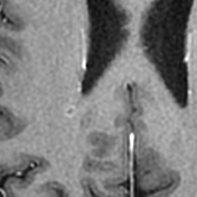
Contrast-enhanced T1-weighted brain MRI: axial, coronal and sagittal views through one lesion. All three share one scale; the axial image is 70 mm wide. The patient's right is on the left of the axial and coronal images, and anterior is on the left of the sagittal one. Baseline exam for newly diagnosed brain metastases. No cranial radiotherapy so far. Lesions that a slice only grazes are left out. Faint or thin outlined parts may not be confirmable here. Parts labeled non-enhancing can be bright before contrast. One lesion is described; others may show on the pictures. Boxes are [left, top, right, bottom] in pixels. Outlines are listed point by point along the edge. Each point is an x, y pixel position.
Axial: 5 × 5 mm, faint, outline 69,105 73,105 76,110 73,118 64,116 64,108.
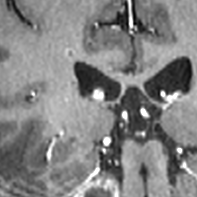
Coronal: 5 × 4 mm, faint, outline 66,48 72,48 76,51 76,56 72,61 64,55 64,49.
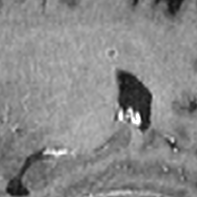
Sagittal: 5 mm, faint, box [105, 48, 118, 61].
Findings: The images show an enhancing metastasis in the right frontoparietal region. It measures 5 × 5 mm in the axial plane and 5 mm in total height, with a volume of 0.05 mL.